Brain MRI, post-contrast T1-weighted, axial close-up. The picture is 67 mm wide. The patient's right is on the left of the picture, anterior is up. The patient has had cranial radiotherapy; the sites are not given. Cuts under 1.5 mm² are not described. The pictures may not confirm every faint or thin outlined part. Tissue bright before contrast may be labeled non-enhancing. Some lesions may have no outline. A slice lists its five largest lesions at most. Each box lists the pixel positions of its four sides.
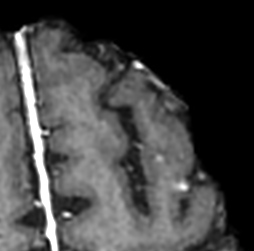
{"lesion 1": "enhancing metastasis in the left frontal lobe, 2 mm; box left=135, top=62, right=142, bottom=69", "lesion 2": "enhancing nodule in the left frontal lobe, 2 mm; box left=156, top=154, right=162, bottom=162", "lesion 3": "enhancing nodule in the left frontal lobe, 5 mm; box left=172, top=180, right=189, bottom=191"}